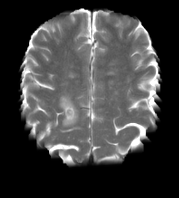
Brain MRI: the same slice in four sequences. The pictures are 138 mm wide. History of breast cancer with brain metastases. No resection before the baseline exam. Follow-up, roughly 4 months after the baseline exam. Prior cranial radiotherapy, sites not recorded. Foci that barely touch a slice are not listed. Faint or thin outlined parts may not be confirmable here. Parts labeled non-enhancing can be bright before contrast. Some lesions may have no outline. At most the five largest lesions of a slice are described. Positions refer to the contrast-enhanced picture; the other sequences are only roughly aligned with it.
T2-weighted image.
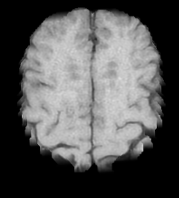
Unenhanced T1-weighted image.
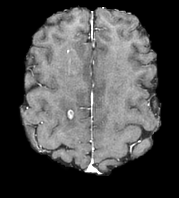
Contrast-enhanced T1-weighted image.
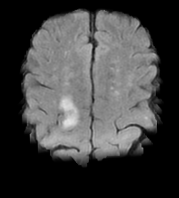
FLAIR image.
Findings: An enhancing lesion in the right frontal lobe measures 9 × 6 mm. T2/FLAIR-bright signal around it, in keeping with edema, spans 27 × 17 mm.
Impression: Metastasis in the right frontal lobe.